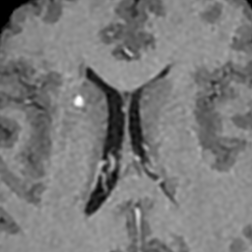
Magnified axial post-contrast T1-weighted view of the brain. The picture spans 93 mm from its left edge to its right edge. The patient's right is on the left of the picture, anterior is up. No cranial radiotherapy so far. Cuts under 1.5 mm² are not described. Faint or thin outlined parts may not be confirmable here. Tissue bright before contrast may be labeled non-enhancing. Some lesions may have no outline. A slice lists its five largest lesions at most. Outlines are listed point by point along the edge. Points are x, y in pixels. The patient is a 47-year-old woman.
{"lesion 1": "lesion in the right deep gray matter, 5 × 5 mm, with a part labeled non-enhancing; outline 78,94 84,97 85,105 81,108 75,108 72,101"}